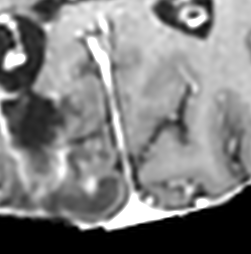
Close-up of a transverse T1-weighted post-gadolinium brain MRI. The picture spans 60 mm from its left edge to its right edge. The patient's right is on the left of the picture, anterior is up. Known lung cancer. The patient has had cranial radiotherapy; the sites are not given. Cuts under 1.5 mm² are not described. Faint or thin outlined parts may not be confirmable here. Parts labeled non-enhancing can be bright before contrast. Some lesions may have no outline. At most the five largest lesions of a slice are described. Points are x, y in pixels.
Findings: Postoperative cavity in the right parieto-occipital region, 25 × 22 mm. Position: (37, 119). In the right parietal lobe there is enhancement along the surgical cavity, 27 × 16 mm in four parts in the part shown. In the picture: largest parts at (4, 121) and (22, 160) and (59, 165). In the right parieto-occipital region there is enhancing tissue at the cavity margin, 3 mm. Location in the picture: (40, 191). Enhancing tissue at the cavity margin in the right parieto-occipital region measures 4 mm. Position: (92, 182).
Impression: Enhancement along the surgical cavity in the right parietal lobe.